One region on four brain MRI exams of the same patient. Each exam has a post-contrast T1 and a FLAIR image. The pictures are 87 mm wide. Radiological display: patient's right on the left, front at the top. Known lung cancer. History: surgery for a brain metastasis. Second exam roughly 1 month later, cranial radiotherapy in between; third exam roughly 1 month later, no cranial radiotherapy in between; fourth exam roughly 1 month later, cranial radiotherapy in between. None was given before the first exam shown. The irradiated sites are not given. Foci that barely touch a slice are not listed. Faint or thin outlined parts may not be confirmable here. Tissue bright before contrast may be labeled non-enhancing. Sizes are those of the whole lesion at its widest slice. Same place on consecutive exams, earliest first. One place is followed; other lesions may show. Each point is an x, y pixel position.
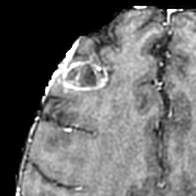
First exam: 22 × 16 mm, 1.9 mL, (100, 71).
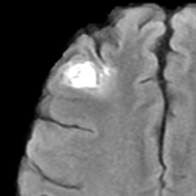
First exam, FLAIR: edema 16 × 10 mm at this level.
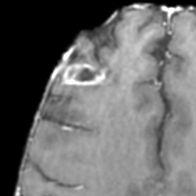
Second exam: 20 × 12 mm, 1.1 mL, (78, 64).
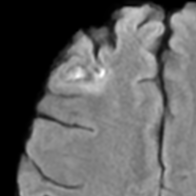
Second exam, FLAIR: edema 22 × 11 mm at this level.
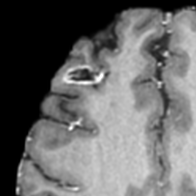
Third exam: 19 × 10 mm, 0.74 mL, (99, 77).
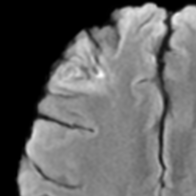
Third exam, FLAIR: edema 20 × 8 mm at this level, 1.7 mL in all.
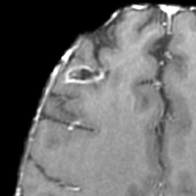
Fourth exam: 18 × 11 mm, 0.73 mL, (75, 66).
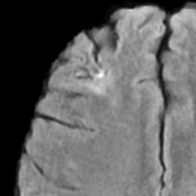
Fourth exam, FLAIR: edema 20 × 9 mm at this level, 1.6 mL in all.
Findings: Enhancing tissue at the cavity margin in the right frontal lobe is followed. On the second exam, it measures 20 mm, previously 22 mm (volume 1.9 to 1.1 mL). On the third exam, it measures 19 mm against 20 mm before (volume 1.1 to 0.74 mL). On the fourth exam, it measures 18 mm, previously 19 mm (volume 0.74 to 0.73 mL).